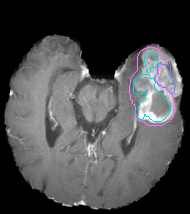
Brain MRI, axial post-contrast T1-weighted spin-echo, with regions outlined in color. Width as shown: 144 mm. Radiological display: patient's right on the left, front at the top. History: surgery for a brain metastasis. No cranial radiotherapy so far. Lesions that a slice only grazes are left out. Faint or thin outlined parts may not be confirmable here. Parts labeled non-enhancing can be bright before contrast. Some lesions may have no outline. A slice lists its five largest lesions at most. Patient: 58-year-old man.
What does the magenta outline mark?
Outlined tumor tissue touching the cavity in the left cerebral hemisphere measures 59 × 32 mm. It has a part labeled non-enhancing.
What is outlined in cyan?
The part labeled non-enhancing, 38 × 26 mm.
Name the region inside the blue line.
A resection cavity of 25 × 15 mm lies in the left temporal lobe.